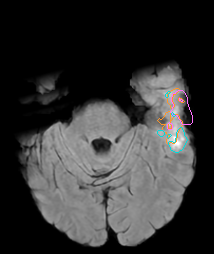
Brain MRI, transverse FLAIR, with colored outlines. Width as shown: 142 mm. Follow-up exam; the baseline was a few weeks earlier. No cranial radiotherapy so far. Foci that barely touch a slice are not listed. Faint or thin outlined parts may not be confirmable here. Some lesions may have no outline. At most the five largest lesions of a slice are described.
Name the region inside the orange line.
Outlined tumor tissue in the left temporal lobe measures 36 × 17 mm in three parts.
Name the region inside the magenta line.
There is a surgical cavity in the left temporal lobe, 23 × 13 mm on this slice.
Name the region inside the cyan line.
Edema, covering 1.1 cm² of this slice.